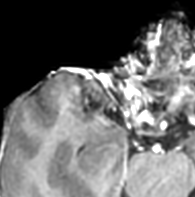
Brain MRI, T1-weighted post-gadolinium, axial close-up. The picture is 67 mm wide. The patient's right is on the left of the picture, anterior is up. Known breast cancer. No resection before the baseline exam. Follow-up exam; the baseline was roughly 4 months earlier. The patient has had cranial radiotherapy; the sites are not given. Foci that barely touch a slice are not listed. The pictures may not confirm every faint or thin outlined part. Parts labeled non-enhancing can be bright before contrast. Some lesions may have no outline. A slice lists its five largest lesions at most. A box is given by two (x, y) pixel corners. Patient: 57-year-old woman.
Findings: In the right temporal lobe there is an enhancing nodule, 4 mm. In the picture: box (69, 84)-(81, 96).
Impression: Enhancing lesion in the right temporal lobe.